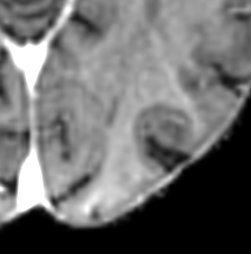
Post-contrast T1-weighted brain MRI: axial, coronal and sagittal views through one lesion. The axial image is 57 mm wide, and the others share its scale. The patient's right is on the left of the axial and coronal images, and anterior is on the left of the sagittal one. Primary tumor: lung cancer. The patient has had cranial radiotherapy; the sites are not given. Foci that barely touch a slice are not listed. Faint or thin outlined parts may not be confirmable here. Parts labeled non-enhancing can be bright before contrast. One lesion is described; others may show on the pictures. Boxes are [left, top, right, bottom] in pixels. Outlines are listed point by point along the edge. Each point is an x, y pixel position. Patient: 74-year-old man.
Axial: 5 × 2 mm, outline 95,195 98,196 97,200 95,202 89,204 89,212 88,214 85,214 82,210 83,206 87,204 90,199.
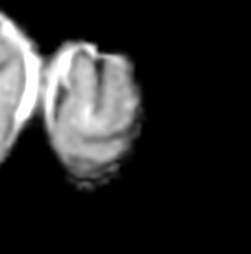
Coronal: 3 mm, box [82, 106, 89, 118].
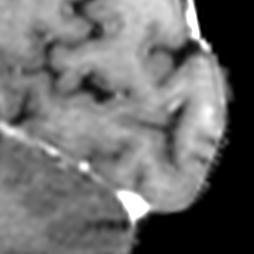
Sagittal: 3 mm, box [203, 105, 214, 118].
The images show a metastatic lesion in the left occipital region. It measures 5 × 2 mm in the axial plane and 4 mm in total height, with a volume of 0.01 mL.